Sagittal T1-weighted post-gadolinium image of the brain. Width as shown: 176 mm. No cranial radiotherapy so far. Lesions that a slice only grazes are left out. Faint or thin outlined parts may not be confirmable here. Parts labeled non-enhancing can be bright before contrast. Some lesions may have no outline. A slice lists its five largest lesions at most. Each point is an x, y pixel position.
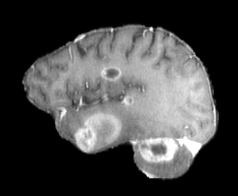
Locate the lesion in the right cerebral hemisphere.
(111, 73).
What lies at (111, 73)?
An enhancing metastasis in the right cerebral hemisphere measures 16 × 12 mm. A rim of enhancement surrounds a non-enhancing core.